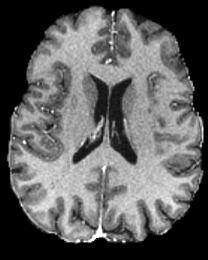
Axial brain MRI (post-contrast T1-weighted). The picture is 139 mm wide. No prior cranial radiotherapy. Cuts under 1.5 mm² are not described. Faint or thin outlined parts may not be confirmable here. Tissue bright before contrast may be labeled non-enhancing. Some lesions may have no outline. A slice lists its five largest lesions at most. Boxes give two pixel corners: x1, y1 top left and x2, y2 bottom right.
A faint lesion, 3 mm, lies in the left fronto-insular region. Location in the picture: box x1=155 y1=85 x2=158 y2=88.